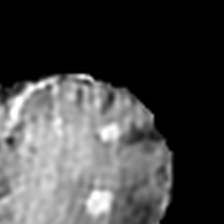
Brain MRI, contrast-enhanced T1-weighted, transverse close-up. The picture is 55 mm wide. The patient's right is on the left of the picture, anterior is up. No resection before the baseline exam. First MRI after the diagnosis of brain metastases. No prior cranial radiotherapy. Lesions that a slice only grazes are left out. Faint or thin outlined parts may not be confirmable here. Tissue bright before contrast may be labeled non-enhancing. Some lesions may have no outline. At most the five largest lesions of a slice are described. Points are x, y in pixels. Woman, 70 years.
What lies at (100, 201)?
An enhancing nodule, 8 × 7 mm, lies in the left cerebellar hemisphere.